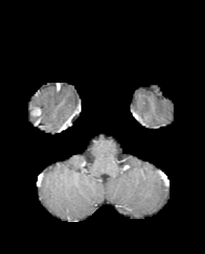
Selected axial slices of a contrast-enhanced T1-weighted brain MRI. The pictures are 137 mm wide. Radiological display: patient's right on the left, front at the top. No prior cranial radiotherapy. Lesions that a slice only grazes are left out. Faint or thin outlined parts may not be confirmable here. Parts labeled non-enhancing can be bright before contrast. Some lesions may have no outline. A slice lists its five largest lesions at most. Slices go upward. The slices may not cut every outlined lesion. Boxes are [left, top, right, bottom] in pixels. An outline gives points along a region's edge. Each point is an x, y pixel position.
Slice 1: Metastasis in the right temporal lobe, 8 × 7 mm.
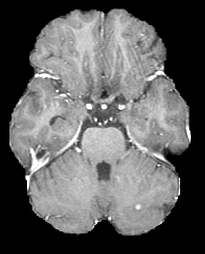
Slice 2: Enhancing lesion in the left cerebellar hemisphere, 6 × 4 mm.
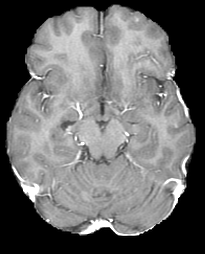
Slice 3: Lesion in the left frontal lobe, 5 mm, box [134, 16, 139, 22]; poorly enhancing lesion in the left temporal lobe, 4 mm, box [173, 123, 178, 128].
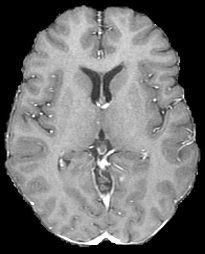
Slice 4: Enhancing lesion near the tentorium on the left, 5 mm.
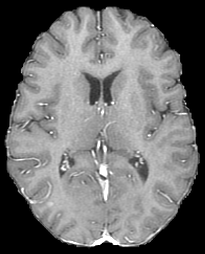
Slice 5: Metastasis in the right occipital lobe, 6 × 4 mm, box [45, 202, 53, 207].
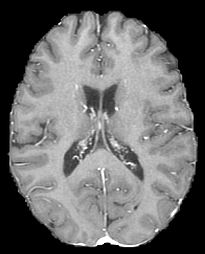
Slice 6: No lesion marked on this slice.
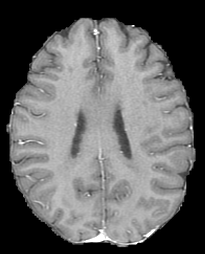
Slice 7: No lesion marked on this slice.
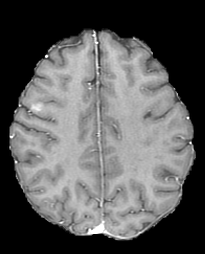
Slice 8: Metastasis in the right frontal lobe, 10 × 7 mm.
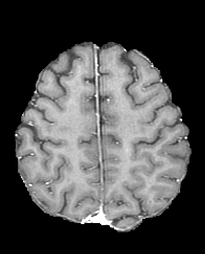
Slice 9: Enhancing lesion in the left frontoparietal region, 6 × 4 mm.
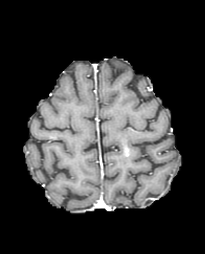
Slice 10: Metastasis in the right frontoparietal region, 8 × 3 mm; enhancing metastasis in the left frontoparietal region, 8 × 6 mm; metastatic lesion in the left frontoparietal region, 10 × 3 mm.
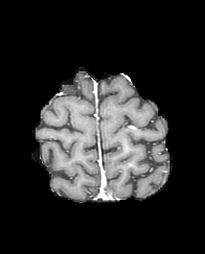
Slice 11: Metastatic lesion in the left frontoparietal region, 3 mm; lesion in the left frontoparietal region, 8 × 4 mm; metastatic lesion in the left parietal lobe, 5 mm.
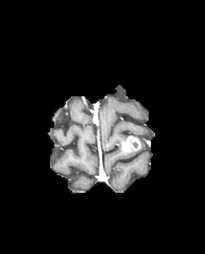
Slice 12: Enhancing metastasis in the left frontoparietal region, 17 × 13 mm.
Findings: 11 metastases are outlined on this exam, with a total volume of 2.8 mL. The largest by volume lies in the left frontoparietal region and measures 17 × 13 mm.
Impression: Multiple brain metastases.